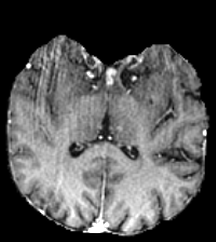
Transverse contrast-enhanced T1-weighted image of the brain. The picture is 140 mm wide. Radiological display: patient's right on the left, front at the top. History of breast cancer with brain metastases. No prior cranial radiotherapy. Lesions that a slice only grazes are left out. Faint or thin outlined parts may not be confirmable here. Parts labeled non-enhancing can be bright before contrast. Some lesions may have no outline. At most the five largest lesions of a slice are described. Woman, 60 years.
Two metastases lie at this level. In the paramedian frontal region there is a metastatic lesion, 14 × 7 mm. There is an enhancing metastasis in the left deep gray matter, measuring 5 × 4 mm.